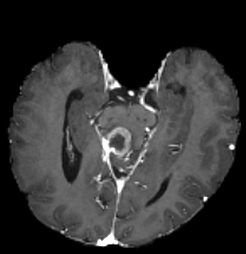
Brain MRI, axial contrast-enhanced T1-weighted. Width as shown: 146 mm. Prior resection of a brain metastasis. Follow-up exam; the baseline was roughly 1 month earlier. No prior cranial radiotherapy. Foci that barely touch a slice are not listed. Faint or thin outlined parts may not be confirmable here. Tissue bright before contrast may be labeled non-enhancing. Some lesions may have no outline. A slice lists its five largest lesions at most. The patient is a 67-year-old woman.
Findings: A metastatic lesion, 19 × 18 mm, lies in the posterior fossa, near the midline. A non-enhancing core lies within it.
Impression: Enhancing lesion in the posterior fossa, near the midline.